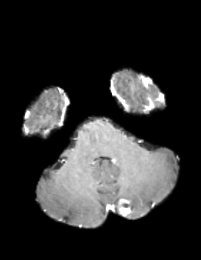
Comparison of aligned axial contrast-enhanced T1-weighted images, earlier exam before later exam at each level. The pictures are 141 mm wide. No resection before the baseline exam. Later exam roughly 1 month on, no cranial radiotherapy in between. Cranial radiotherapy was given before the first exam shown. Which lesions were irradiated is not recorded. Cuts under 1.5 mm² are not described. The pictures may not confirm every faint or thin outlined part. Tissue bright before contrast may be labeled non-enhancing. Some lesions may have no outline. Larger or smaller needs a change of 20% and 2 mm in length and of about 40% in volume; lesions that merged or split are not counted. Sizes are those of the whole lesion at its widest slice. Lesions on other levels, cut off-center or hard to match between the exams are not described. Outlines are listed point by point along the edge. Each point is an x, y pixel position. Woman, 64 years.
Level 1, earlier: lesion in the left cerebellar hemisphere, 14 mm, outline 122,198 123,200 128,200 131,203 131,214 127,215 126,217 122,217 118,211 118,201.
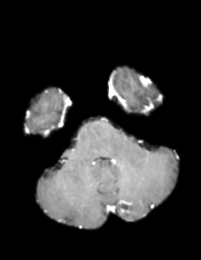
Level 1, later: the lesion in the left cerebellar hemisphere measures 12 mm against 14 mm before (volume 0.75 to 0.48 mL), outline 120,200 126,200 129,201 130,203 133,203 132,205 132,213 124,214 120,213 120,206 119,205.
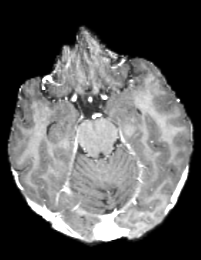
Level 2, earlier: enhancement along the surgical cavity near the tentorium on the right, 5 mm, faint, outline 64,198 66,198 67,200 68,200 69,198 71,198 71,201 70,201 69,203 65,203.
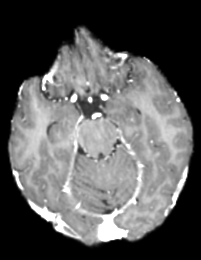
Level 2, later: the enhancing tissue at the cavity margin near the tentorium on the right is no longer outlined (previously 5 mm).
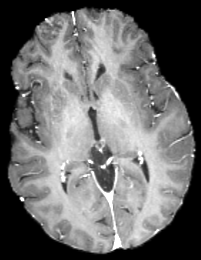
Level 3, earlier: lesion in the right frontal lobe, 21 mm, outline 47,18 55,18 57,21 61,21 63,24 65,23 64,33 61,37 57,37 51,43 45,43 39,38 39,31.
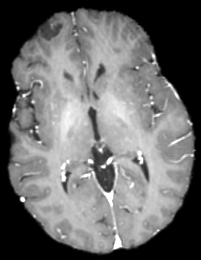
Level 3, later: the lesion in the right frontal lobe measures 20 mm against 21 mm before (volume 2.1 to 2.2 mL), outline 51,18 61,21 64,25 64,30 62,31 61,35 54,41 52,41 51,43 45,43 39,38 39,30 41,29 42,25 47,23.
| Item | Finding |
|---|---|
| Outlined metastases apart from tissue at the site of surgery | 2 earlier, 2 later |
| Their volume | 2.8 to 2.7 mL |
| Changes | one no longer outlined |